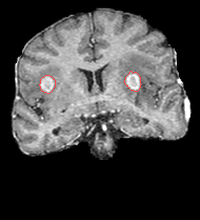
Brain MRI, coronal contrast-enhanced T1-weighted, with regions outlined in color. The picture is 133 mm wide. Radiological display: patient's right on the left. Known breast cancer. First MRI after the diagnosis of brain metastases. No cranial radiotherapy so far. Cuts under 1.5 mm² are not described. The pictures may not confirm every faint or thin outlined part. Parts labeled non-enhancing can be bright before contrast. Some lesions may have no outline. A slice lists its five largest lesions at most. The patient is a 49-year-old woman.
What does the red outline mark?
A metastasis, 12 × 10 mm, lies in the right fronto-insular region. A metastasis in the left subinsular region measures 14 × 11 mm.